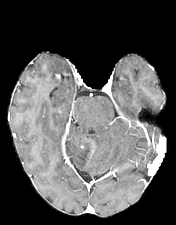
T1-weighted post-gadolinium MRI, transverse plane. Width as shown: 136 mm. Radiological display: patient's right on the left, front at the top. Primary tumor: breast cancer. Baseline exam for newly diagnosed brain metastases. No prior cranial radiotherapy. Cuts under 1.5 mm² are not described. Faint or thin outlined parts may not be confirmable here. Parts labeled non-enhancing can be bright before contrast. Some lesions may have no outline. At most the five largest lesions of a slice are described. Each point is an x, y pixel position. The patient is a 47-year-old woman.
{"lesions on this slice": 2, "lesion 1": "metastatic lesion in the right temporal lobe, 5 mm, with a part labeled non-enhancing; (60, 112)", "lesion 2": "enhancing metastasis in the right medial cerebellum, 5 mm; (82, 146)"}